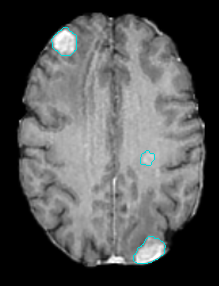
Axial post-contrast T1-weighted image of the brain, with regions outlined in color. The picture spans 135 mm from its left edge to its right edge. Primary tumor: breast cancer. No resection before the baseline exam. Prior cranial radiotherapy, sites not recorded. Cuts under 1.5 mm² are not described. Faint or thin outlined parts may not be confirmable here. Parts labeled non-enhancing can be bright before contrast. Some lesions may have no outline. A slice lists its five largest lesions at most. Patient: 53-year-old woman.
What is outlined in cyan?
A metastatic lesion, 17 × 16 mm, lies in the right frontal lobe. An enhancing metastasis, 21 × 15 mm, lies in the left parieto-occipital region. A faint lesion, 10 × 9 mm, lies in the left frontoparietal region.